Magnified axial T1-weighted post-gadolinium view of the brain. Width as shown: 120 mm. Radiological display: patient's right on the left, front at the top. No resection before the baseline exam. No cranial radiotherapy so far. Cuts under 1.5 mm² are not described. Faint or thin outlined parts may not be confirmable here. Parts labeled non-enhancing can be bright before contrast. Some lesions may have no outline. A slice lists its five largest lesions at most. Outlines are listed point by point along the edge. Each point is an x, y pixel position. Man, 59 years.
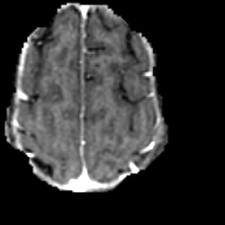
Findings: A sheet-like enhancing lesion over the right frontoparietal region measures 56 mm from end to end in two parts. Position: parts at outline (15, 103) (16, 116) (20, 120) (16, 128) (16, 135) (18, 136) (18, 142) (22, 150) (13, 148) (6, 141) (5, 136) (6, 108) and outline (29, 161) (35, 164) (37, 169) (47, 179) (52, 180) (58, 184) (64, 184) (67, 186) (70, 186) (71, 190) (59, 190) (56, 186) (49, 185) (44, 181) (42, 181) (39, 177) (37, 177) (33, 173) (32, 167) (29, 164). There is a thin, surface-based enhancing metastasis over the right frontal region, measuring 32 mm long and up to 4 mm thick. Location in the picture: outline (34, 31) (35, 35) (31, 41) (31, 46) (29, 47) (29, 53) (26, 56) (27, 67) (24, 69) (22, 75) (24, 82) (19, 88) (16, 88) (15, 76) (18, 73) (19, 55) (22, 52) (23, 45) (27, 42) (27, 37). Over the left parieto-occipital region there is a plaque-like enhancing deposit, 20 mm long and up to 3 mm thick. In the picture: outline (120, 173) (131, 174) (127, 176) (119, 185) (115, 186) (113, 189) (97, 190) (99, 184) (107, 184) (113, 180) (118, 179). A thin, surface-based enhancing metastasis, 74 × 15 mm, lies over the left frontoparietal region. Position: outline (139, 32) (153, 48) (155, 55) (153, 74) (155, 77) (155, 84) (157, 85) (157, 93) (155, 94) (161, 98) (158, 105) (161, 108) (164, 122) (168, 128) (168, 143) (164, 147) (163, 152) (152, 161) (144, 170) (145, 161) (152, 154) (150, 152) (150, 137) (157, 127) (157, 119) (154, 117) (153, 102) (149, 98) (150, 54) (146, 46) (137, 38) (136, 33).
Impression: Multiple brain metastases.